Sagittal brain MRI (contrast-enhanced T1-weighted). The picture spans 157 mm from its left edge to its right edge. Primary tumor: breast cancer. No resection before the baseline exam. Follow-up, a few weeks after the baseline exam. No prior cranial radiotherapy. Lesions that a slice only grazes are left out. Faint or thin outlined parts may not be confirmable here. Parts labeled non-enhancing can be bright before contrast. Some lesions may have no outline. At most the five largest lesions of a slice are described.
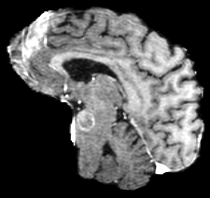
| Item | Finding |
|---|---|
| Lesions on this slice | 2 |
| Lesion 1 | plaque-like enhancing deposit over the paramedian frontal region, 6 mm from end to end in two parts |
| Lesion 2 | ring-enhancing metastasis in the brainstem, 16 × 14 mm, rim-enhancing |